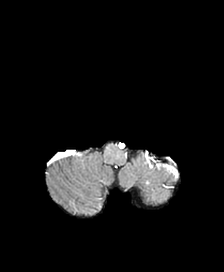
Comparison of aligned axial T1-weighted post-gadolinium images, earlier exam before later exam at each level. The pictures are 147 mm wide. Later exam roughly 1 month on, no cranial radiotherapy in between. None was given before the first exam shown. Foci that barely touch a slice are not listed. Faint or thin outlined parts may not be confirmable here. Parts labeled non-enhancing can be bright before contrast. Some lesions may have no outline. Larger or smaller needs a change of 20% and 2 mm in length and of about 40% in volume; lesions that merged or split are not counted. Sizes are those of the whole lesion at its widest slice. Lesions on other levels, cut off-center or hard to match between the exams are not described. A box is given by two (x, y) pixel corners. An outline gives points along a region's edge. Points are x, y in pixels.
Level 1, earlier: lesion in the left cerebellar hemisphere, 4 mm, box (146, 181)-(150, 185).
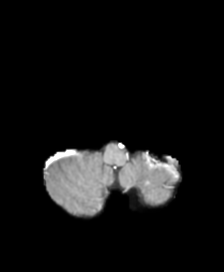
Level 1, later: the lesion in the left cerebellar hemisphere measures 5 mm against 4 mm before (volume 0.01 to 0.03 mL), box (144, 180)-(151, 185).
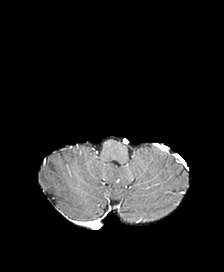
Level 2, earlier: lesion in the cerebellum near the midline, 4 mm, faint, box (106, 191)-(111, 197).
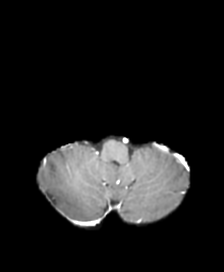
Level 2, later: the lesion in the cerebellum near the midline measures 5 mm against 4 mm before (volume 0.03 to 0.06 mL), outline (107, 190) (110, 190) (112, 197) (105, 195).
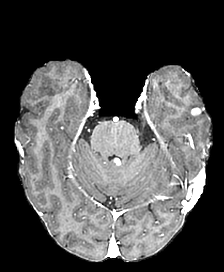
Level 3, earlier: lesion in the left temporal lobe, 8 mm, outline (195, 107) (201, 109) (201, 114) (193, 117) (190, 112); lesion near the midline, 7 mm, outline (115, 156) (123, 160) (121, 167) (112, 162).
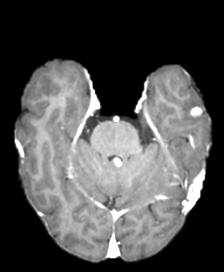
Level 3, later: the lesion in the left temporal lobe measures 10 mm, previously 8 mm (volume 0.17 to 0.31 mL), outline (195, 105) (203, 108) (203, 114) (194, 118) (190, 115) (190, 109); the lesion near the midline measures 8 mm against 7 mm before (volume 0.10 to 0.14 mL), outline (116, 156) (122, 159) (123, 164) (121, 167) (117, 167) (112, 162) (112, 159).
{"lesions described": 4}